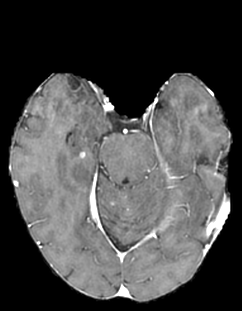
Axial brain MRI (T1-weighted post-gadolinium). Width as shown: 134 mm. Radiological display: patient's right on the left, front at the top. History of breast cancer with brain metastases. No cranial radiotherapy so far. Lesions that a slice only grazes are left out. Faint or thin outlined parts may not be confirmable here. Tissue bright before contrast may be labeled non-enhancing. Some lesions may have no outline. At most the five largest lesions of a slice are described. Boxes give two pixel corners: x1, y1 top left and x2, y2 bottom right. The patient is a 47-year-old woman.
{"lesions on this slice": 2, "lesion 1": "lesion in the right temporal lobe, 6 × 4 mm, with a part labeled non-enhancing; box x1=78 y1=150 x2=86 y2=159", "lesion 2": "lesion in the right medial cerebellum, 4 mm, faint; box x1=109 y1=201 x2=116 y2=208"}